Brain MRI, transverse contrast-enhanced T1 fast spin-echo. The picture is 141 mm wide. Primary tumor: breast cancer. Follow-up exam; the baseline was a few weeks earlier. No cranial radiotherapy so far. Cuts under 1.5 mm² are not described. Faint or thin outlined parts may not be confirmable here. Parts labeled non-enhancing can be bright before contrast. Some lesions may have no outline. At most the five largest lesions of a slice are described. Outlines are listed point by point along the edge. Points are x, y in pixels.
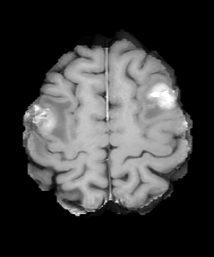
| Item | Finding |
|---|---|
| Lesions on this slice | 2 |
| Lesion 1 | enhancing metastasis in the right frontoparietal region, 26 × 20 mm; outline 33,102 49,107 58,116 57,130 49,138 41,138 33,133 33,124 29,119 |
| Lesion 2 | enhancing metastasis in the left frontal lobe, 21 × 19 mm; outline 157,83 164,83 170,88 177,89 178,99 175,109 160,109 154,105 153,100 147,98 147,94 |